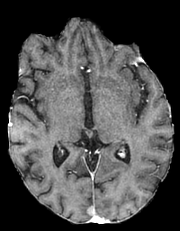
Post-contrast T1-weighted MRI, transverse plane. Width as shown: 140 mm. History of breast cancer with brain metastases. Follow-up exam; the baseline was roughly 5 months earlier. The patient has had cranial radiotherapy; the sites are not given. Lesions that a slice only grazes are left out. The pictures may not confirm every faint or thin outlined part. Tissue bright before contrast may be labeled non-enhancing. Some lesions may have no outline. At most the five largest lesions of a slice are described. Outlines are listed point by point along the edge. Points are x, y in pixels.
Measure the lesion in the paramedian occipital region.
About 7 × 7 mm.
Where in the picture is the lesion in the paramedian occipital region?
Outline 89,207 93,207 95,210 94,215 91,216 87,214 87,209.
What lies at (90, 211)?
There is an enhancing metastasis in the paramedian occipital region, measuring 7 × 7 mm.